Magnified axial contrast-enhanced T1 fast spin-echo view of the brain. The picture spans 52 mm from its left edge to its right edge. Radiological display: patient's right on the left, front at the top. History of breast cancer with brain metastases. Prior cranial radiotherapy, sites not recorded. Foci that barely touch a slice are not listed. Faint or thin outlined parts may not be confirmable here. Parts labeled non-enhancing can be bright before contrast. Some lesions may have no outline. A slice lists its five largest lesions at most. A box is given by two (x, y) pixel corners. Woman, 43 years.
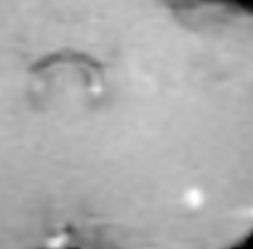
In the left cerebellar hemisphere there is an enhancing nodule, 6 × 6 mm. Position: box (183, 183)-(207, 207).